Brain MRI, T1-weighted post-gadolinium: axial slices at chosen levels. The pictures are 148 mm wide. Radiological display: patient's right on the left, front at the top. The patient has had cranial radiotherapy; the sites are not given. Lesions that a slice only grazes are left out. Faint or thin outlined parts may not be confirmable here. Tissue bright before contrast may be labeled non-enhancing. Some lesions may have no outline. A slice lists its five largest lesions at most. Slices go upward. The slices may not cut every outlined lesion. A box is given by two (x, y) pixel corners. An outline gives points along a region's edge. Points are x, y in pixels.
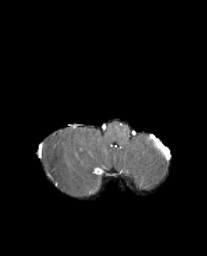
Slice 1: Enhancing metastasis in the right medial cerebellum, 9 × 5 mm, box (92, 168)-(104, 175).
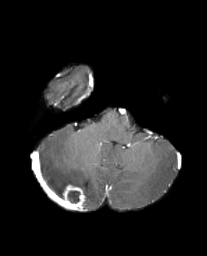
Slice 2: Enhancing mass in the right cerebellar hemisphere, 20 × 16 mm, box (62, 185)-(86, 208).
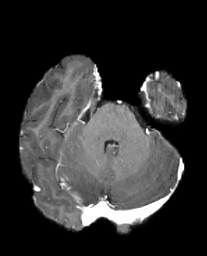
Slice 3: Enhancing metastasis in the right cerebellar hemisphere, 11 × 7 mm, box (72, 191)-(84, 202).
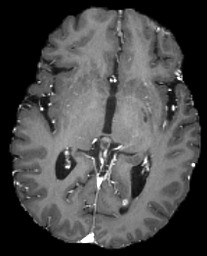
Slice 4: Enhancing lesion in the left occipital lobe, 6 × 5 mm, box (122, 198)-(128, 205).
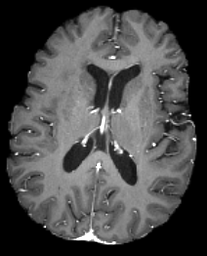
Slice 5: No lesion marked on this slice.
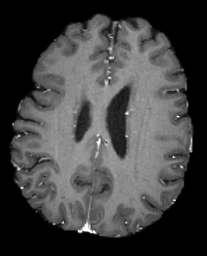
Slice 6: No metastasis is outlined at this level.
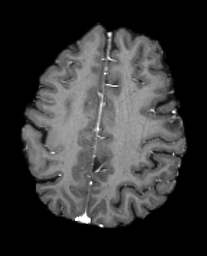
Slice 7: No metastasis is outlined at this level.
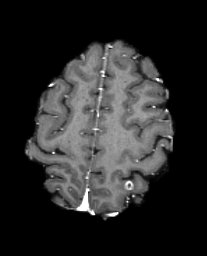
Slice 8: Enhancing nodule in the left parietal lobe, 8 × 8 mm, box (124, 180)-(134, 190).
Number of metastases: four; total tumor volume 2.8 mL. The largest by volume, 20 × 16 mm, is in the right cerebellar hemisphere. Two lie above the tentorium and two below it.